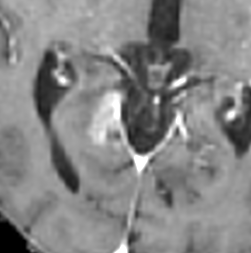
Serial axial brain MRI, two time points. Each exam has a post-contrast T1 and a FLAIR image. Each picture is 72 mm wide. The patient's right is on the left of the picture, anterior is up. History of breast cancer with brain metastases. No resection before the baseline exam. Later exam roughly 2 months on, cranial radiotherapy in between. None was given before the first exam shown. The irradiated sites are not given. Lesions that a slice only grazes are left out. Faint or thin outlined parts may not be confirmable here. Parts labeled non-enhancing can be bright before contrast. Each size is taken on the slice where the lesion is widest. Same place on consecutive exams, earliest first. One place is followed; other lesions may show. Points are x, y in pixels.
First exam: 18 × 12 mm, 1.0 mL, (106, 119).
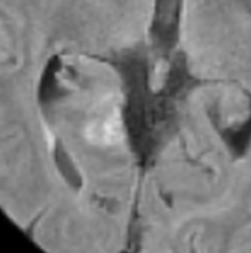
First exam, FLAIR: no edema outlined at this level.
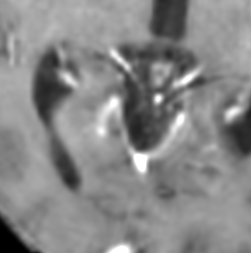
Second exam: 13 × 6 mm, 0.21 mL, (110, 106).
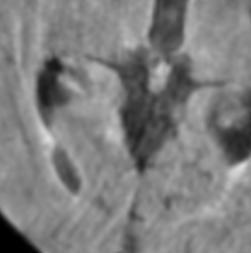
Second exam, FLAIR: edema 10 × 5 mm at this level, 0.11 mL in all.
The images follow a lesion in the right cerebral hemisphere. On the second exam, it is smaller: 13 mm, previously 18 mm (volume 1.0 to 0.21 mL).